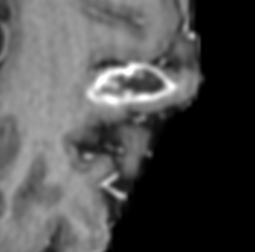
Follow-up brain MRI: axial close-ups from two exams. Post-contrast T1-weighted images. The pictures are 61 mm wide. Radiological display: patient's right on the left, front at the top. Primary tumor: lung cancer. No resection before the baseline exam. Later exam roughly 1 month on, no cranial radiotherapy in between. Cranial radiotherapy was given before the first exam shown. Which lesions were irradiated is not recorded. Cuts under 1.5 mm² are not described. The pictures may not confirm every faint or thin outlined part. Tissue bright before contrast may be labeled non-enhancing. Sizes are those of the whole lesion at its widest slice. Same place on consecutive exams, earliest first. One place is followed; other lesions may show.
First exam: 23 × 11 mm, 2.2 mL.
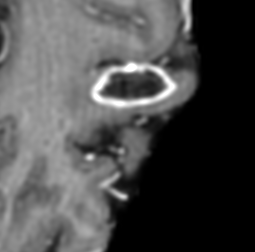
Second exam: 21 × 12 mm, 2.1 mL.
The images follow a metastasis in the left frontoparietal region. On the second exam, it is about the same size (23 and 21 mm).